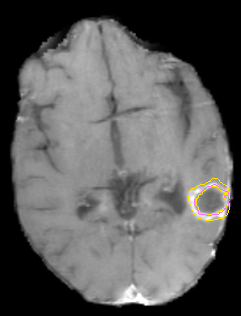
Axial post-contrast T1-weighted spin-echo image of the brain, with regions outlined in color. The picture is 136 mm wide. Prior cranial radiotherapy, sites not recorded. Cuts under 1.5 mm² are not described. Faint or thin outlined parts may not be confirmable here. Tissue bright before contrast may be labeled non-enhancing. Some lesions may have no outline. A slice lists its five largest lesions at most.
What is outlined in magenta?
Postoperative cavity in the left temporal lobe, 20 × 16 mm.
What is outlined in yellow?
Enhancement along the surgical cavity in the left temporal lobe measures 25 mm long and up to 5 mm thick.